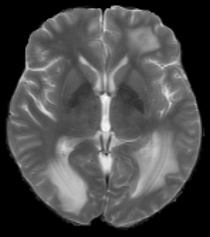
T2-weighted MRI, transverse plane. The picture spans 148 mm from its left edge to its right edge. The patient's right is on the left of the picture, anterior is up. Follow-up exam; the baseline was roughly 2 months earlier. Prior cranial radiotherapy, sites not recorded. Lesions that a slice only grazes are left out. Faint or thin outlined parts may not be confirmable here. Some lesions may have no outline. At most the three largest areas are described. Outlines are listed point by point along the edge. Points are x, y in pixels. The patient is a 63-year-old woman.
Bright signal of 43 × 30 mm, edema or treatment change, lies around a 6 × 5 mm lesion in the right parieto-occipital region. Extent of the bright signal: outline (58, 157) (65, 163) (69, 163) (88, 184) (87, 206) (78, 215) (63, 211) (57, 191) (45, 177) (40, 176) (47, 168) (48, 163), with a gap at outline (68, 176) (71, 178) (72, 181) (71, 183) (67, 183) (67, 181) (65, 180) (65, 177). An area of bright signal 52 × 28 mm across, edema or treatment change, touches no outlined lesion on this slice. Extent of the bright signal: outline (164, 132) (172, 133) (179, 172) (169, 175) (166, 178) (165, 186) (160, 189) (134, 197) (137, 187) (146, 175) (149, 151) (154, 135). Edema of 26 × 21 mm is seen at this level, with no outlined lesion in it. Extent of the bright signal: outline (139, 27) (151, 27) (153, 29) (159, 38) (159, 50) (153, 51) (152, 53) (138, 54) (130, 49) (127, 43) (126, 33) (129, 30).